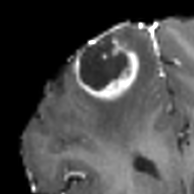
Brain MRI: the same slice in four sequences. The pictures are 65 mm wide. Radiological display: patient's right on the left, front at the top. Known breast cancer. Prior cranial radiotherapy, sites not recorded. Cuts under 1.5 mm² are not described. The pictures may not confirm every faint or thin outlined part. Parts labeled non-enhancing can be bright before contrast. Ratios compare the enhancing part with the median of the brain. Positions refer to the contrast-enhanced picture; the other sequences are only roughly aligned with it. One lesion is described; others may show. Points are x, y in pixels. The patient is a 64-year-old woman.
Post-contrast T1-weighted image.
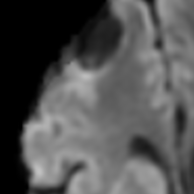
Diffusion-weighted image.
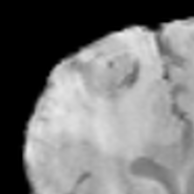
Susceptibility-weighted image.
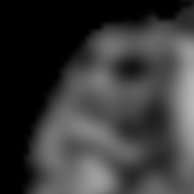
Arterial spin labeling perfusion image.
Findings: In the right frontal lobe there is a ring-enhancing metastasis, 24 × 20 mm. A rim of enhancement surrounds a non-enhancing core. Position: (108, 71). The ASL signal of the enhancing part is about 1.0 times that of brain.